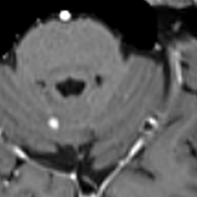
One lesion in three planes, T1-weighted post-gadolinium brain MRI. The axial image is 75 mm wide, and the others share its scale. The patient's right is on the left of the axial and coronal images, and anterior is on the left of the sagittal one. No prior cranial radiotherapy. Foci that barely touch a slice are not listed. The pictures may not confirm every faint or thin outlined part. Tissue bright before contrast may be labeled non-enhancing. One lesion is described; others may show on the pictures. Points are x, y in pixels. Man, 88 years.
Axial: 7 × 5 mm, (53, 123).
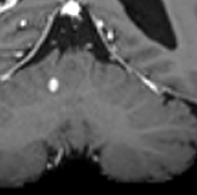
Coronal: 6 × 5 mm, (54, 84).
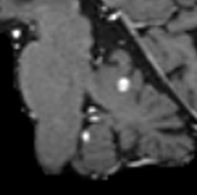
Sagittal: 7 × 6 mm, (124, 84).
The images show an enhancing nodule in the right medial cerebellum. It measures 7 × 5 mm in the axial plane and 6 mm in total height, with a volume of 0.08 mL.